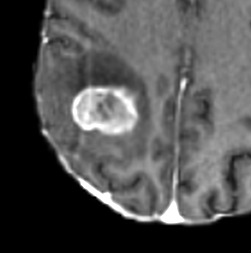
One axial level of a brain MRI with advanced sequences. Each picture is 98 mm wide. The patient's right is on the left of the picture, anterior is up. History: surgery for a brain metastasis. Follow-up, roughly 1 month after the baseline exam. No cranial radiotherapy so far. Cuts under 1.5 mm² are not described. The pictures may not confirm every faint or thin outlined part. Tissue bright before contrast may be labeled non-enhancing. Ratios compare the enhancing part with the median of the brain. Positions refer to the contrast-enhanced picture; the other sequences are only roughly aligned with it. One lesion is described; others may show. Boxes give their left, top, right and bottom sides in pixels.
Contrast-enhanced T1-weighted image.
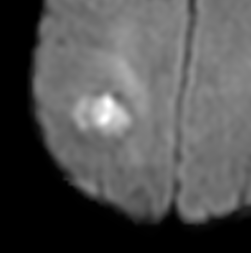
Diffusion-weighted image.
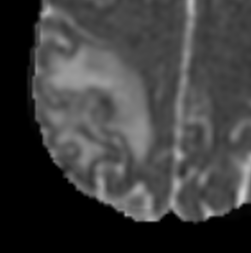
ADC map.
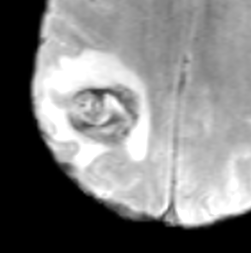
Susceptibility-weighted image.
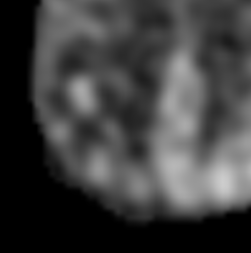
ASL perfusion image.
A metastatic lesion in the right frontoparietal region measures 32 × 24 mm. It has a part labeled non-enhancing. Position: box left=71, top=85, right=145, bottom=139.